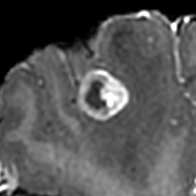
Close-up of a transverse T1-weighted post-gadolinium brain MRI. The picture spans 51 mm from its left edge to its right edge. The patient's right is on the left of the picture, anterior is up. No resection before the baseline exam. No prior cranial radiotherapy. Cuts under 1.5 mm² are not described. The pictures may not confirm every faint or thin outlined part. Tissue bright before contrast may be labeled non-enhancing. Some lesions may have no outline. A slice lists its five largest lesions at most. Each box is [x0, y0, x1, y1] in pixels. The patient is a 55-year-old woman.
Findings: There is a metastasis in the right frontal lobe, measuring 16 × 13 mm. Its center does not enhance. In the picture: box [77, 66, 131, 123].
Impression: Metastatic lesion in the right frontal lobe.